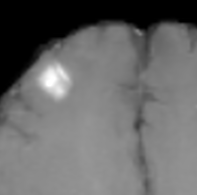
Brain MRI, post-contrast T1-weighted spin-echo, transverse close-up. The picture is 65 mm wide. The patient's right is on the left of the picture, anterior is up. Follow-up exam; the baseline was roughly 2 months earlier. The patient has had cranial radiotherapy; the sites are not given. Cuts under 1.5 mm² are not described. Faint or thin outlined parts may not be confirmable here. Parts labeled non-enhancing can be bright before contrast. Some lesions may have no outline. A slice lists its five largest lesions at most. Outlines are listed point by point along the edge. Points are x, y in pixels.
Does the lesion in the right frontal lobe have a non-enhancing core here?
No non-enhancing core is outlined in it.
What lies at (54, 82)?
There is a metastasis in the right frontal lobe, measuring 12 × 11 mm.
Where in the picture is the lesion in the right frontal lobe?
Outline 58,69 66,69 71,81 66,86 67,98 63,101 51,99 39,83 40,74.